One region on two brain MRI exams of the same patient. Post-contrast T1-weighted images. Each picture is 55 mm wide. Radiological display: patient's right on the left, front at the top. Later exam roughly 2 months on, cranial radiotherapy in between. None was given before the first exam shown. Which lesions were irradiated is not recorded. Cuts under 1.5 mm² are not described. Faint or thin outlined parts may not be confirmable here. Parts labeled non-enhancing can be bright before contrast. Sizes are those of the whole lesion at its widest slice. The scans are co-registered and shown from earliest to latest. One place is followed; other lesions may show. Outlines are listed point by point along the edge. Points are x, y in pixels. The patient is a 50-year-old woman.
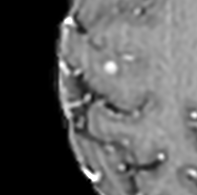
First exam: 5 × 4 mm, 0.05 mL, outline (107, 58) (120, 65) (114, 77) (103, 71).
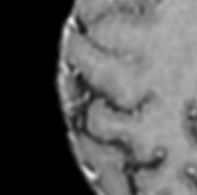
Second exam: no lesion outlined at this place.
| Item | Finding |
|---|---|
| Lesion | metastasis in the right frontoparietal region |
| Second exam | is no longer outlined (previously 5 mm) |